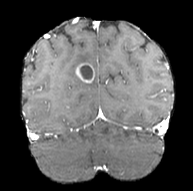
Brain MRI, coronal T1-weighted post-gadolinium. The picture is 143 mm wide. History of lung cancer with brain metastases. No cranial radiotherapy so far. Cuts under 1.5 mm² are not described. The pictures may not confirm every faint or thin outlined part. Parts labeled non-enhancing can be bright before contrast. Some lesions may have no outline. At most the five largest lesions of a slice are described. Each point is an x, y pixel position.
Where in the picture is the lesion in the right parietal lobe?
(86, 72).
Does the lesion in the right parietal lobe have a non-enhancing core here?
Yes, a non-enhancing core is outlined in it.
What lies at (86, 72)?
A ring-enhancing lesion in the right parietal lobe measures 17 × 15 mm. A non-enhancing core lies within it.